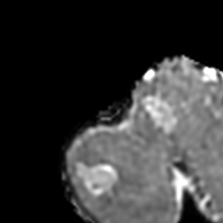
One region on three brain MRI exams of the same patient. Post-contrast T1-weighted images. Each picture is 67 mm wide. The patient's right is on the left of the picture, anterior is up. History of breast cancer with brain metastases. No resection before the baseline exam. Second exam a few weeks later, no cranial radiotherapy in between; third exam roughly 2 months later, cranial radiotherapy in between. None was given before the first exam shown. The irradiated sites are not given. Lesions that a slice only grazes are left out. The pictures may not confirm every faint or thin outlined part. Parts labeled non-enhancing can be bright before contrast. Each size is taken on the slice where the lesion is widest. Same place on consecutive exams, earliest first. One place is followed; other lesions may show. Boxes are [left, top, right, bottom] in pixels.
First exam: 16 × 9 mm, 0.56 mL, box [143, 96, 176, 133].
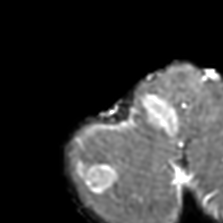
Second exam: 16 × 10 mm, 0.50 mL, box [141, 93, 178, 136].
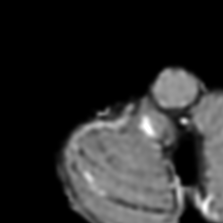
Third exam: 7 × 4 mm, 0.07 mL, box [141, 120, 155, 136].
The images follow a metastasis in the right medial cerebellum. On the second exam, it measures about the same, 16 mm. On the third exam, it is smaller: 7 mm, previously 16 mm (volume 0.50 to 0.07 mL).